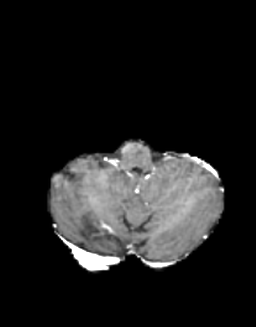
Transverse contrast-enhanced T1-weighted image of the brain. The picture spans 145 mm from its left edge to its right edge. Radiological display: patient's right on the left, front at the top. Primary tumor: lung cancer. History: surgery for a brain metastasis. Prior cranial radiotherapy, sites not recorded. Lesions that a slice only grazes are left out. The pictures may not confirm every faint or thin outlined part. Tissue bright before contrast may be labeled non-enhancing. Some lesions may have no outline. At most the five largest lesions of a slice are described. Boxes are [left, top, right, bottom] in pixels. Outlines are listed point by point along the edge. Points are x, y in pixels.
There is a surgical cavity in the right cerebellar hemisphere, 17 × 13 mm on this slice. Position: parts at box [79, 211, 100, 240] and outline 103,227 106,227 110,232 112,232 114,235 123,241 123,247 120,247 120,245 117,244 115,240 113,239 111,240 103,239 93,241 93,236 102,236 104,234 102,229. Over the right cerebellar hemisphere there is enhancement along the surgical cavity, 14 mm long and up to 4 mm thick. Its enhancement is faint at this level. In the picture: box [91, 219, 116, 236].